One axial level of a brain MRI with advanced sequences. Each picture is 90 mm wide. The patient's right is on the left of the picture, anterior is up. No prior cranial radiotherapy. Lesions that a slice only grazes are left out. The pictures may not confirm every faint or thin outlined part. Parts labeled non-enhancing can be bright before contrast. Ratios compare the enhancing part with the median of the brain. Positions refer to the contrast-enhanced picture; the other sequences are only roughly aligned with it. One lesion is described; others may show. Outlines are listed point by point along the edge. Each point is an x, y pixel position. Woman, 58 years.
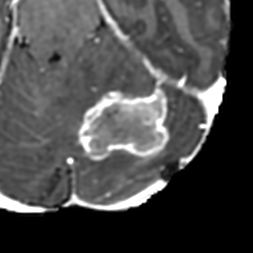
Contrast-enhanced T1-weighted image.
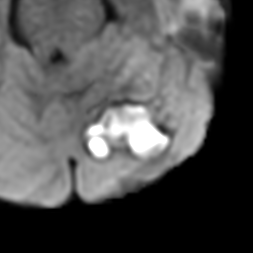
Diffusion-weighted image.
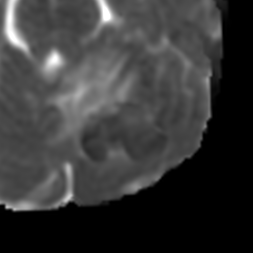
ADC map.
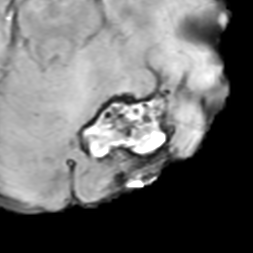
Susceptibility-weighted image.
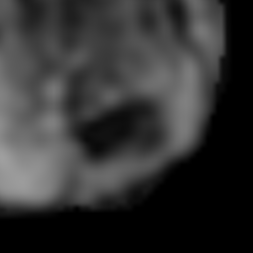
ASL perfusion image.
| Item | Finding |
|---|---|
| Lesion | enhancement along the surgical cavity in the left cerebellar hemisphere, 32 × 26 mm in two parts; parts at outline (109, 90) (119, 90) (135, 98) (147, 99) (137, 106) (128, 106) (119, 101) (108, 106) (94, 124) (83, 131) (84, 146) (90, 151) (104, 151) (113, 143) (132, 143) (137, 149) (145, 151) (156, 149) (164, 142) (161, 151) (149, 157) (134, 157) (123, 150) (117, 150) (102, 161) (92, 161) (87, 156) (84, 148) (76, 140) (78, 127) (89, 107) and outline (161, 125) (165, 126) (165, 133) (161, 129) |
| ADC | ratio 1.4 |
| Perfusion | ratio 0.5 |